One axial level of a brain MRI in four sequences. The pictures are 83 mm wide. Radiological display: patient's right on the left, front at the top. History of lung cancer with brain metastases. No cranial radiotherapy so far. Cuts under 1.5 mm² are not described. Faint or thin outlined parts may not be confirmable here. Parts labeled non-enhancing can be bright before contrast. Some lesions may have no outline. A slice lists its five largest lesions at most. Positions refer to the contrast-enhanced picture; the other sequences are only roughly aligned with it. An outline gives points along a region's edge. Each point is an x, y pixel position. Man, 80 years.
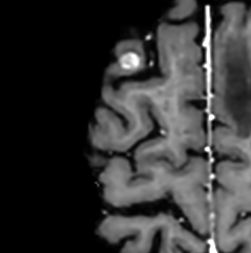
Contrast-enhanced T1-weighted image.
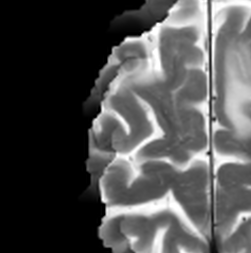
T2-weighted image.
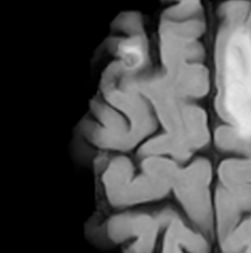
FLAIR image.
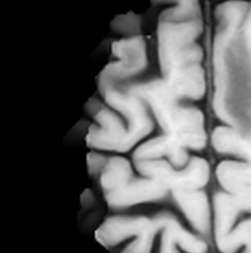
Unenhanced T1-weighted image.
An enhancing lesion, 8 × 7 mm, lies in the right frontal lobe. Edema of 6 × 3 mm is outlined next to it on this slice. In the picture: outline (124, 51) (141, 53) (143, 66) (121, 71) (119, 56).